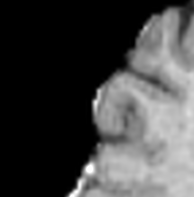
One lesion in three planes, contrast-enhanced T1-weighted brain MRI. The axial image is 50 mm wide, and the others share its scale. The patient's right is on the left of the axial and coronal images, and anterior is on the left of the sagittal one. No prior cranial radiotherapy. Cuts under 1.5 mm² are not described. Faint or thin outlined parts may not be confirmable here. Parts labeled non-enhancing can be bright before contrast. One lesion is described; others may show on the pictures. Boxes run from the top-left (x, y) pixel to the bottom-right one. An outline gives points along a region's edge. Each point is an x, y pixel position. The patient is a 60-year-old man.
Axial: 5 × 3 mm, faint, outline 138,36 144,45 144,51 140,56 129,56 135,46 135,39.
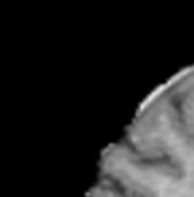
Coronal: 4 mm, faint, box (127, 122) to (141, 130).
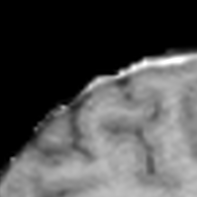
Sagittal: 4 mm, faint, box (39, 123) to (56, 130).
- There is a lesion at the surface of the right frontal lobe.
- It measures 5 × 3 mm in the axial plane and 2 mm in total height, with a volume of 0.02 mL.